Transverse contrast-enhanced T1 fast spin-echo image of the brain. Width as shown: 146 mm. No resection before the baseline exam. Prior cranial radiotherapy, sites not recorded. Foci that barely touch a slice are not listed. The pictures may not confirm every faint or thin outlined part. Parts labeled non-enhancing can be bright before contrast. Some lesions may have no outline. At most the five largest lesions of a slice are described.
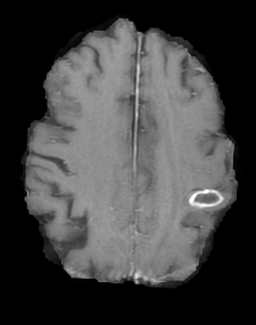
A ring-enhancing lesion, 20 × 12 mm, lies in the left frontoparietal region. It is ring-enhancing.